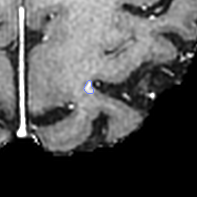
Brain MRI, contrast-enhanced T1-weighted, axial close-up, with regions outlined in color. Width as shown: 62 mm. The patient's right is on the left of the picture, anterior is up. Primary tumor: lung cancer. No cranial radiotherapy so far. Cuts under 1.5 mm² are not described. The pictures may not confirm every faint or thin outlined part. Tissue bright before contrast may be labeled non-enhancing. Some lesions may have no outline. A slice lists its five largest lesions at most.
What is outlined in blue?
An enhancing nodule in the left parietal lobe measures 4 mm.